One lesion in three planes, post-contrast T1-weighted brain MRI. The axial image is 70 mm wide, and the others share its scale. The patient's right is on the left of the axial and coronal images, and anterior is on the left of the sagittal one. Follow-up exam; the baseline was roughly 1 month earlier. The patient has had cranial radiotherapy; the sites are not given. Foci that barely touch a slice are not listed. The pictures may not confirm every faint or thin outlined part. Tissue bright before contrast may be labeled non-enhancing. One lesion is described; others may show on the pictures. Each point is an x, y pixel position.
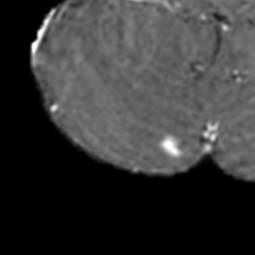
Axial: 8 × 6 mm, (169, 145).
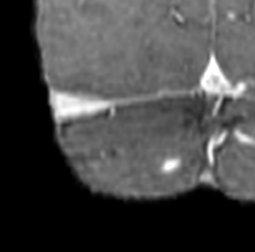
Coronal: 8 × 5 mm, (169, 164).
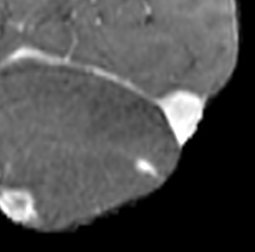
Sagittal: 8 × 5 mm, (143, 166).
{"lesion": "enhancing nodule in the right cerebellar hemisphere", "size": "8 × 6 mm axial, 5 mm high, 0.12 mL"}